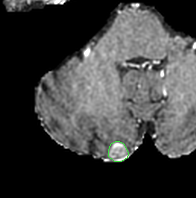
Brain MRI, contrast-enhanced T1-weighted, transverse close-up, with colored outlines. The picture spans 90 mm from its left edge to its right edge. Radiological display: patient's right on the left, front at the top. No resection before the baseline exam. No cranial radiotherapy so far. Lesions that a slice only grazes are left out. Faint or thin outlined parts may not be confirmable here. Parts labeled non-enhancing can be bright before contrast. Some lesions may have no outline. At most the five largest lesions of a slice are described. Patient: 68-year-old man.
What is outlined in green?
There is an enhancing nodule in the right cerebellar hemisphere, measuring 10 × 9 mm.